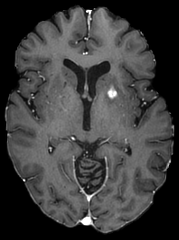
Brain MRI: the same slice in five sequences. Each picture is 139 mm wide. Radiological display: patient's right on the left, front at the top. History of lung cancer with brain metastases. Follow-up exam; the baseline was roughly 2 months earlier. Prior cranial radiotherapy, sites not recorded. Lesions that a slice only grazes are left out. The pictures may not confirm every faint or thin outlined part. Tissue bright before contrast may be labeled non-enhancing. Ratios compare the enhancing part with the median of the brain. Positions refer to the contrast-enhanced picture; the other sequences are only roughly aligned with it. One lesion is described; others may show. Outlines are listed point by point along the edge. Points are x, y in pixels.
Post-contrast T1-weighted image.
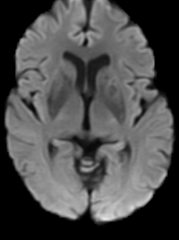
Diffusion-weighted image.
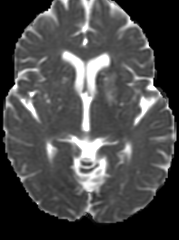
ADC map.
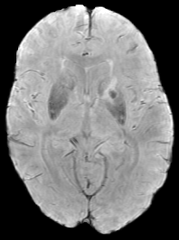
Susceptibility-weighted image.
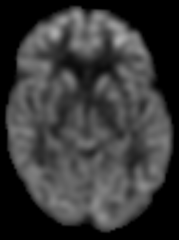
Arterial spin labeling perfusion image.
There is an enhancing metastasis in the left deep gray matter, measuring 12 × 9 mm. Location in the picture: outline 111,83 119,94 113,101 106,96. The ADC of the enhancing part is about 1.3 times that of brain. The ASL signal of the enhancing part is about 1.2 times that of brain.